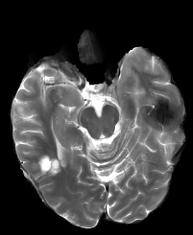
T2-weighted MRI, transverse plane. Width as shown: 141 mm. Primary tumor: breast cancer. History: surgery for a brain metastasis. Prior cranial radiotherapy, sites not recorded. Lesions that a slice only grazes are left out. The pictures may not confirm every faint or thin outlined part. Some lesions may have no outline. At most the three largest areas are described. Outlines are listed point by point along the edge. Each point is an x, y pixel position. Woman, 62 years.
Findings: An area of bright signal 12 × 8 mm across, edema or treatment change, touches no outlined lesion on this slice. Extent of the bright signal: outline 53,159 59,160 59,170 56,174 49,174 47,171.